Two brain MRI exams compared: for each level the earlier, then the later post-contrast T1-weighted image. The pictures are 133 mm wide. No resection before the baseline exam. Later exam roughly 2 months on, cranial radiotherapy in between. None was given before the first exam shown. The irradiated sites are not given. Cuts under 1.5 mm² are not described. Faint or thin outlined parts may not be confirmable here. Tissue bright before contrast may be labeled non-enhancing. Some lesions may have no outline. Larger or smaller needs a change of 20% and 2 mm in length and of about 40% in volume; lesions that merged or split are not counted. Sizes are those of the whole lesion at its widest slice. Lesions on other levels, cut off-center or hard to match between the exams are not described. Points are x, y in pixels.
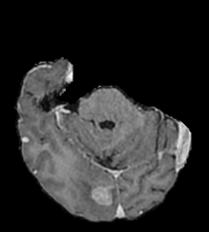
Level 1, earlier: lesion in the right cerebral hemisphere, 17 mm, (102, 195).
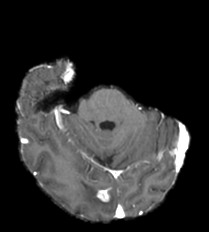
Level 1, later: the lesion in the right cerebral hemisphere is smaller: 10 mm, previously 17 mm (volume 2.3 to 0.44 mL), (102, 195).
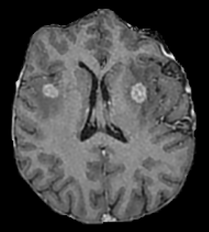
Level 2, earlier: lesion in the left subinsular region, 14 mm, (138, 91); lesion in the right fronto-insular region, 13 mm, (49, 90).
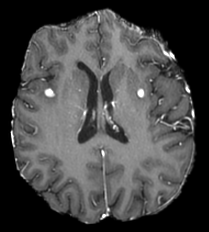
Level 2, later: the lesion in the left subinsular region decreased from 14 to 7 mm, (140, 92); the lesion in the right fronto-insular region has shrunk from 13 to 8 mm, (49, 92).
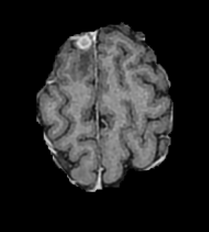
Level 3, earlier: lesion in the right frontal lobe, 13 mm, (83, 42).
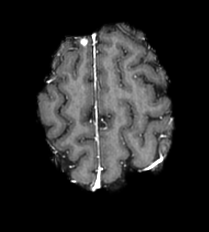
Level 3, later: the lesion in the right frontal lobe is smaller: 6 mm, previously 13 mm, (84, 42).
Among the lesions described: four smaller.